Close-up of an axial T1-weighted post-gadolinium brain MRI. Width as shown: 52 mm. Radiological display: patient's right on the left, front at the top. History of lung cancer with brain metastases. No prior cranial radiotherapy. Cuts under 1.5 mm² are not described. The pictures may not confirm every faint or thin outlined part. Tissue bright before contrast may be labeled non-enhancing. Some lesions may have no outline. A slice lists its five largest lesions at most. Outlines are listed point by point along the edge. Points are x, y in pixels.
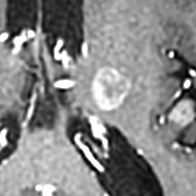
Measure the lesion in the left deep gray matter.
About 13 × 11 mm.
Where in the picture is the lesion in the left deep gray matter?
Outline (100, 67) (120, 67) (132, 84) (126, 101) (107, 114) (90, 97) (90, 78).
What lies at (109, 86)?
In the left deep gray matter there is an enhancing metastasis, 13 × 11 mm. It has a part labeled non-enhancing.